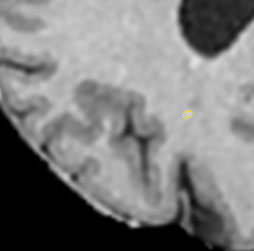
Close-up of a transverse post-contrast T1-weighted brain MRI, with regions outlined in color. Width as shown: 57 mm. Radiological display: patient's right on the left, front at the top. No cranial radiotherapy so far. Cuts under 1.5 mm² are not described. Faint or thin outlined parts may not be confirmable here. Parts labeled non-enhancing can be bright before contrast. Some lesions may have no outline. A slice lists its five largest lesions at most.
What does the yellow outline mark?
There is a poorly enhancing lesion in the right parietal lobe, measuring 2 mm.